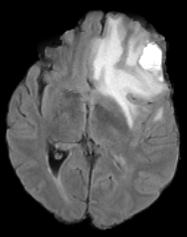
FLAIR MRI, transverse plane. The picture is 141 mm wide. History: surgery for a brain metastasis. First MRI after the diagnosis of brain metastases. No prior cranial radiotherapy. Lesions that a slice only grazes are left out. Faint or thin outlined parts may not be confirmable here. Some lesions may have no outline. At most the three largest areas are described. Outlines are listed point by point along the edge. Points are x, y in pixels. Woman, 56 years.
Findings: Bright signal of 86 × 55 mm borders the surgical cavity in the left frontal lobe. Extent of the bright signal: outline 109,17 122,17 124,20 126,46 137,25 147,32 149,44 135,65 144,73 161,74 168,86 151,101 131,98 139,105 147,107 147,112 141,111 131,129 121,108 97,92 91,72 91,41 106,36. An area of bright signal 12 × 6 mm across, edema or treatment change, touches no outlined lesion on this slice. Extent of the bright signal: outline 162,107 162,108 164,109 164,114 162,116 162,119 161,121 155,121 154,119 156,112 157,112 158,109 160,109.
Impression: Perilesional edema.